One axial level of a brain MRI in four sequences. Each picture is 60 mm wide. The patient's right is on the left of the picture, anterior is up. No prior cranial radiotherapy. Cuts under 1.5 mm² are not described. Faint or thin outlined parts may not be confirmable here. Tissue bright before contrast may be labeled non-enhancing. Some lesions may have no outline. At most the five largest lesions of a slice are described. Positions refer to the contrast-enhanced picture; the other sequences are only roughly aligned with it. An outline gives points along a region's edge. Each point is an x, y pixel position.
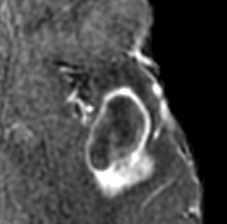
Contrast-enhanced T1-weighted image.
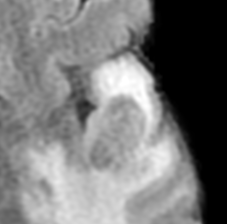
T2 FLAIR image.
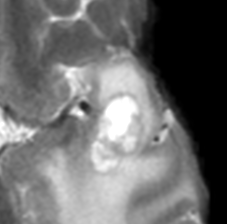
T2-weighted image.
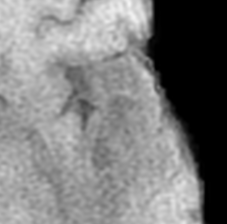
Pre-contrast T1-weighted image.
- In the left cerebral hemisphere there is a ring-enhancing lesion, 31 × 21 mm. It enhances as a rim around a non-enhancing center. Bright T2/FLAIR signal (edema) of 46 × 25 mm surrounds it. In the picture: outline 118,86 130,86 152,113 155,168 148,181 108,199 83,161 83,122.